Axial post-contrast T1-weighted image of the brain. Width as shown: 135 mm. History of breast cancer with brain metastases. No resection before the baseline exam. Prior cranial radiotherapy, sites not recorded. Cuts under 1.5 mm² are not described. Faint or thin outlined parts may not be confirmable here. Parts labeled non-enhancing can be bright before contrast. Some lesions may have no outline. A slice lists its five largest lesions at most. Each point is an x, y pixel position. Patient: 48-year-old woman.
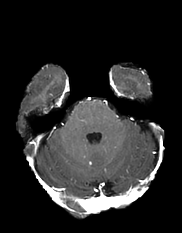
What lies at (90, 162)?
In the cerebellum near the midline there is an enhancing metastasis, 3 mm.